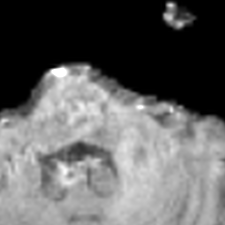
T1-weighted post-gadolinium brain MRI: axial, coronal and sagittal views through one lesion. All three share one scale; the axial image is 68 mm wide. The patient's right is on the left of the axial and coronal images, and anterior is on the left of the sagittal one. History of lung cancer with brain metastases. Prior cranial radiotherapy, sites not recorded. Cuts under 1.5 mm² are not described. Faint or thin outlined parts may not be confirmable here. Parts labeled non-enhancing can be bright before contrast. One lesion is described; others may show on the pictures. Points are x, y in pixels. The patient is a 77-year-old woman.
Axial: 6 × 6 mm, (65, 176).
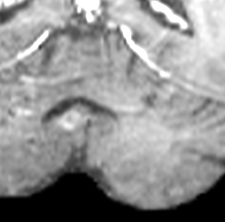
Coronal: 7 × 6 mm, (67, 122).
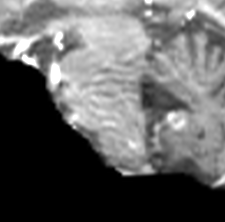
Sagittal: 7 × 6 mm, (177, 120).
Findings: There is an enhancing lesion in the cerebellum near the midline. It measures 6 × 6 mm in the axial plane and 6 mm in total height, with a volume of 0.08 mL.